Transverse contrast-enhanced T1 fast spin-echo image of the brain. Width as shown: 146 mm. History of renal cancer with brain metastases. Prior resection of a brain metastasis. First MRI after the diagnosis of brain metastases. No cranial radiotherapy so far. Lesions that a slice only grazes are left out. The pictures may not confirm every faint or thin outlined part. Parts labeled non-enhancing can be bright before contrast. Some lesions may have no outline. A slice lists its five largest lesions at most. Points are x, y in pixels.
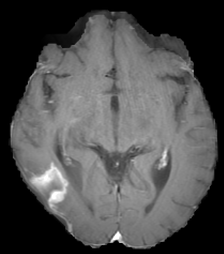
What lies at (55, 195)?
In the right cerebral hemisphere there is enhancing tissue at the cavity margin, 29 × 22 mm in three parts.